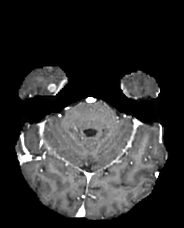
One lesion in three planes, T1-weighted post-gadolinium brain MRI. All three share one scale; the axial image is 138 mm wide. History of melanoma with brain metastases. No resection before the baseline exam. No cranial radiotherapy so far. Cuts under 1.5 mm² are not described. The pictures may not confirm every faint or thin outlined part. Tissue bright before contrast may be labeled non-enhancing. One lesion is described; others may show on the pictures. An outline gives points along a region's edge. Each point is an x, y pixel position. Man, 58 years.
Axial: 8 × 8 mm, outline 50,83 55,83 55,85 57,86 55,92 52,93 47,90 47,86.
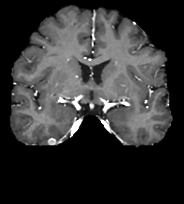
Coronal: 8 × 6 mm, outline 51,137 57,140 55,145 48,145 47,141.
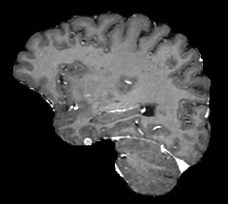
Sagittal: 8 × 7 mm, outline 87,137 92,139 93,141 92,145 84,145 83,144 83,139.
There is an enhancing nodule in the right temporal lobe. Overall size: 8 × 8 mm axially, 6 mm craniocaudally; volume 0.16 mL.